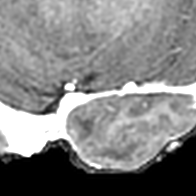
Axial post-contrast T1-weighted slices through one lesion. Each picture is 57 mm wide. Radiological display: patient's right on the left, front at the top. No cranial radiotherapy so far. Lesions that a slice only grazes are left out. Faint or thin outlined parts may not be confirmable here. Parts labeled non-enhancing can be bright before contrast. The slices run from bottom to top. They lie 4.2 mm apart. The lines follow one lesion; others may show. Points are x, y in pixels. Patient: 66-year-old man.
Slice 1: the lesion has no outline here.
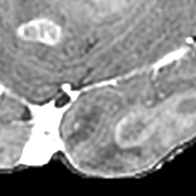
Slice 2: 12 × 10 mm, with a non-enhancing core, (130, 131).
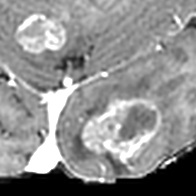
Slice 3: 24 × 18 mm, with a non-enhancing core, (127, 125).
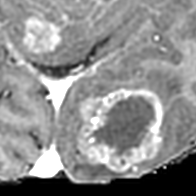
Slice 4: 28 × 27 mm, with a non-enhancing core, (124, 128).
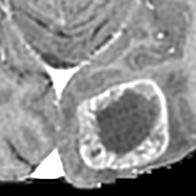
Slice 5: 32 × 29 mm, with a non-enhancing core, (126, 125).
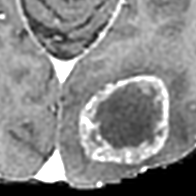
Slice 6: 31 × 26 mm, with a non-enhancing core, (127, 122).
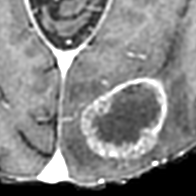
Slice 7: 29 × 23 mm, with a non-enhancing core, (125, 121).
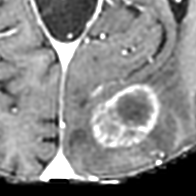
Slice 8: 23 × 18 mm, with a non-enhancing core, (125, 119).
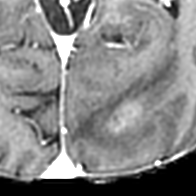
Slice 9: the lesion has no outline here.
- There is a ring-enhancing metastasis in the left parieto-occipital region.
- It measures 32 × 29 mm in the axial plane and 32 mm in total height, with a volume of 12 mL.
- The non-enhancing core makes up 41% of its volume.